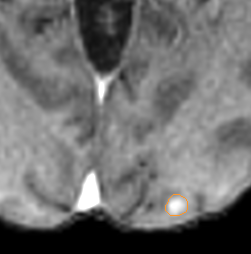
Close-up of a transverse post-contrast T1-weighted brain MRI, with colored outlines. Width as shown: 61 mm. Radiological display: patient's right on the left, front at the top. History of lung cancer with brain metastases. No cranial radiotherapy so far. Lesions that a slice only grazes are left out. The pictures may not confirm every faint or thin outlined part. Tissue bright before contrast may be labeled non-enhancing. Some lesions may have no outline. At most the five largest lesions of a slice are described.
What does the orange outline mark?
There is an enhancing lesion in the left occipital lobe, measuring 6 × 5 mm.